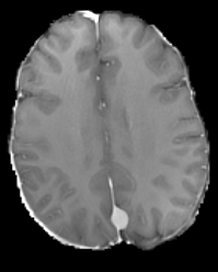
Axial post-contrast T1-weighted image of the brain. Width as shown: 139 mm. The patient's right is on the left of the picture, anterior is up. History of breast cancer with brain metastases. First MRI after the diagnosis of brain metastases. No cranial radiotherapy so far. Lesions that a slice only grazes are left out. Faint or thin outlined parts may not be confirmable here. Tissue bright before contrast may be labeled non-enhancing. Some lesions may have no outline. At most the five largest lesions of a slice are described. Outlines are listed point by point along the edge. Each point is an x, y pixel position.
Two lesions are outlined on this slice. Over the right cerebral hemisphere there is a sheet-like enhancing lesion, 142 mm from end to end in two parts. In the picture: parts at (32, 213) and outline 39,37 43,37 38,44 38,47 34,49 34,51 31,54 30,58 23,64 23,66 22,67 23,67 22,70 22,76 20,78 20,82 19,83 19,92 16,92 16,72 19,69 20,66 22,65 23,60 25,59 27,53 29,52 31,48 34,46 34,44 36,43 36,41. A thin, surface-based enhancing metastasis, 55 mm from end to end in two parts, lies over the left frontal region. It barely stands out from the surrounding brain here. Location in the picture: parts at outline 151,25 156,27 159,32 162,34 162,36 165,37 169,43 172,44 172,46 175,47 180,52 180,54 183,56 184,65 180,63 179,60 169,48 166,45 164,45 161,42 161,40 151,30 and outline 184,69 186,69 186,76 188,79 188,81 190,83 190,87 193,89 193,100 191,100 191,93 190,92 190,89 187,87 186,82 184,81.